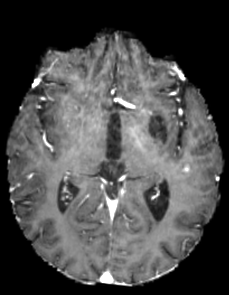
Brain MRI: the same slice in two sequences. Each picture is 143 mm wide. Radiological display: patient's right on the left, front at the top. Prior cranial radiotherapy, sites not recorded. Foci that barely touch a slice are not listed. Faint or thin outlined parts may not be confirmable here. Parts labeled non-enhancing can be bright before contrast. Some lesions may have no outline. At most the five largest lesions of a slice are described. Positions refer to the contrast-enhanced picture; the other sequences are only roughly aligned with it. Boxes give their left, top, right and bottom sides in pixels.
Post-contrast T1-weighted image.
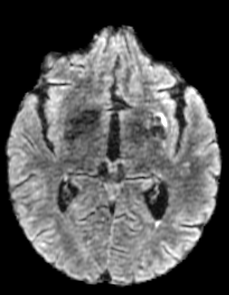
T2 FLAIR image.
A metastasis, 8 × 6 mm, lies in the left temporal lobe. In the picture: box left=181, top=163, right=190, bottom=174.